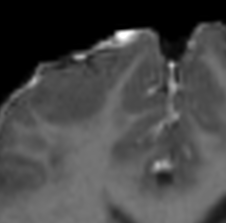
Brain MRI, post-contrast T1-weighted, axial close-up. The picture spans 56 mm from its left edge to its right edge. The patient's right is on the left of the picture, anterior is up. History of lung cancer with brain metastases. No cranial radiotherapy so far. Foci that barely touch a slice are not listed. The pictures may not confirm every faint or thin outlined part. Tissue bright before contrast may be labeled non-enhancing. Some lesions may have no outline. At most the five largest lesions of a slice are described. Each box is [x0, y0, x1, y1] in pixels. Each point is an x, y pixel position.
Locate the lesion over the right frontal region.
Box [96, 30, 141, 50].
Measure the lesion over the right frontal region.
About 12 mm long and up to 4 mm thick.
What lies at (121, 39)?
Over the right frontal region there is a thin, surface-based enhancing metastasis, 12 mm long and up to 4 mm thick.